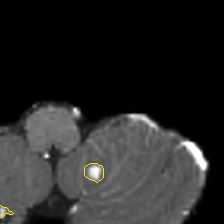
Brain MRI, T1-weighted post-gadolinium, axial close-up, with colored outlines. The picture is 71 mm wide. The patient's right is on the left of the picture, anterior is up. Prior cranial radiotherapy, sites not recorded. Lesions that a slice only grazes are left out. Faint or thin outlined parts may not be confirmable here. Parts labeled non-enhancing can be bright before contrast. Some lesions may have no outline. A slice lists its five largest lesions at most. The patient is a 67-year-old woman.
Yellow: tumor.
A metastasis, 5 mm in the part shown, lies in the right cerebellar hemisphere. In the left cerebellar hemisphere there is an enhancing lesion, 7 × 6 mm.